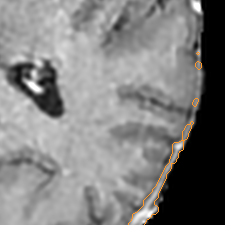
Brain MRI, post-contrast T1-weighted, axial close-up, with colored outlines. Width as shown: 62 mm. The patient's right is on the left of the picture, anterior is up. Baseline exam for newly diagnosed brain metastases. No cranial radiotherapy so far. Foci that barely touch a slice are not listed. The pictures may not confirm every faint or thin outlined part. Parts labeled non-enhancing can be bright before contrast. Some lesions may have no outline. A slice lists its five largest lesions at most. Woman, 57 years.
Orange: tumor.
{"lesion 1": "plaque-like enhancing deposit over the left cerebral hemisphere, 52 mm from end to end in two parts in the part shown", "lesion 2": "lesion in the left temporoparietal region, 2 mm, faint", "lesion 3": "lesion at the surface of the left temporal lobe, 2 mm, faint"}